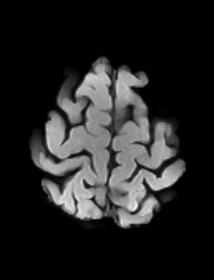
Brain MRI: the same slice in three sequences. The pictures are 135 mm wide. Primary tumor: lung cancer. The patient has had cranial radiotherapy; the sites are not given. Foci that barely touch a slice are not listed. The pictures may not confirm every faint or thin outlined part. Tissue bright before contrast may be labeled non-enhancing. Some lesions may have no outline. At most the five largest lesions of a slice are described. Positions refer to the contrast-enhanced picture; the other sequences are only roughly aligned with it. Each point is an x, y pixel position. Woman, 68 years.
T2 FLAIR image.
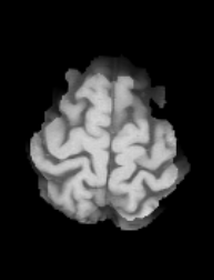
Unenhanced T1-weighted image.
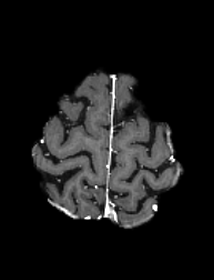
Contrast-enhanced T1-weighted image.
- There is a thin, surface-based enhancing metastasis over the right parietal region, measuring 22 mm long and up to 4 mm thick. In the picture: (55, 204).